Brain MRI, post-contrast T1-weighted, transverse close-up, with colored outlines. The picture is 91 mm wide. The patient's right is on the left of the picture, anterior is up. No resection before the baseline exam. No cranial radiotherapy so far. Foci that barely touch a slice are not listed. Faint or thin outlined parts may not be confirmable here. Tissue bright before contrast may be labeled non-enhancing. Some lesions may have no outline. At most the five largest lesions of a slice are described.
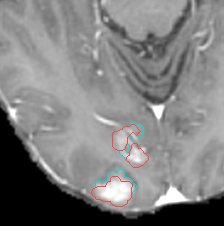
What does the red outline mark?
The part labeled non-enhancing, 17 × 12 mm.
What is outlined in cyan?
In the right parieto-occipital region there is a metastatic lesion, 18 × 15 mm. It has a part labeled non-enhancing. A metastasis in the right parieto-occipital region measures 18 × 13 mm. It has a part labeled non-enhancing.